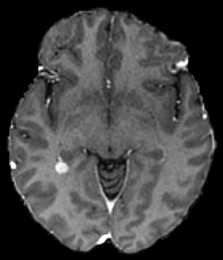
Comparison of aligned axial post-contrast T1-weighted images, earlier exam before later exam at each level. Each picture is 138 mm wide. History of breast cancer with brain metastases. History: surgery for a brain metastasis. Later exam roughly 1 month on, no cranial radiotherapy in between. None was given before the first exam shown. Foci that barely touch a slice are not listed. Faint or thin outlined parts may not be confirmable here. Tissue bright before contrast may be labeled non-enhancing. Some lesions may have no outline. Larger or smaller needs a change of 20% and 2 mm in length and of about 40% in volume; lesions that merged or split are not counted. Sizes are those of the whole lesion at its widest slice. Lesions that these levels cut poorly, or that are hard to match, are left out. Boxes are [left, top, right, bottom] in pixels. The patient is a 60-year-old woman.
Level 1, earlier: lesion in the right cerebral hemisphere, 10 mm, box [54, 159, 69, 174].
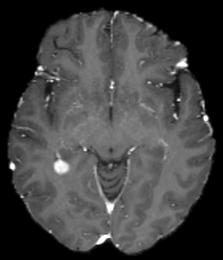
Level 1, later: the lesion in the right cerebral hemisphere has grown from 10 to 13 mm, box [54, 159, 71, 175].
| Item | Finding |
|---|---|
| Changes | one larger |